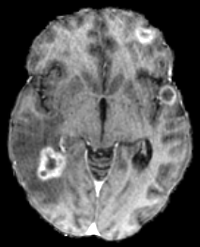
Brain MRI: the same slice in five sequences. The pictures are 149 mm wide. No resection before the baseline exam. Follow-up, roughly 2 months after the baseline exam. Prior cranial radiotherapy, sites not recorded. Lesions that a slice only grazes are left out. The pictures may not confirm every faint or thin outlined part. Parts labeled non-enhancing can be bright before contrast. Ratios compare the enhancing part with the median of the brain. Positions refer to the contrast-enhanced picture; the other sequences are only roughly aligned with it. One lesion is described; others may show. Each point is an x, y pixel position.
Post-contrast T1-weighted image.
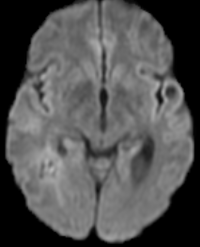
Diffusion-weighted image.
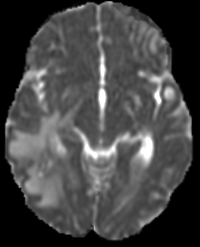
ADC map.
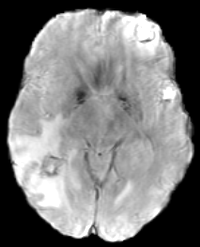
Susceptibility-weighted image.
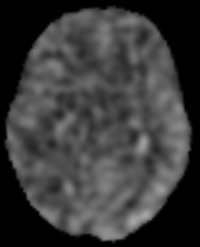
ASL perfusion image.
Findings: An enhancing mass in the right temporoparietal region measures 27 × 21 mm. It has a non-enhancing center. In the picture: (51, 165). The ADC of the enhancing part is about 1.4 times that of brain. There is no marked susceptibility signal loss in it. The ASL signal of the enhancing part is about 0.9 times that of brain.